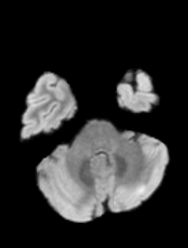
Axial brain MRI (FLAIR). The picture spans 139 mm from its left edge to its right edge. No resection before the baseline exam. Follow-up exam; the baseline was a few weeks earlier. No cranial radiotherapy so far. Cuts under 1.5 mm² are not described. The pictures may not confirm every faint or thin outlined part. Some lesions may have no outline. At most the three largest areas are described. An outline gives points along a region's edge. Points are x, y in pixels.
A lesion of 5 × 4 mm in the left cerebellar hemisphere has surrounding bright signal, in keeping with edema, over 12 × 10 mm. Extent of the bright signal: outline 140,186 150,187 150,195 147,198 141,198 136,195 136,189.